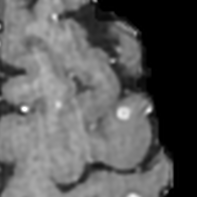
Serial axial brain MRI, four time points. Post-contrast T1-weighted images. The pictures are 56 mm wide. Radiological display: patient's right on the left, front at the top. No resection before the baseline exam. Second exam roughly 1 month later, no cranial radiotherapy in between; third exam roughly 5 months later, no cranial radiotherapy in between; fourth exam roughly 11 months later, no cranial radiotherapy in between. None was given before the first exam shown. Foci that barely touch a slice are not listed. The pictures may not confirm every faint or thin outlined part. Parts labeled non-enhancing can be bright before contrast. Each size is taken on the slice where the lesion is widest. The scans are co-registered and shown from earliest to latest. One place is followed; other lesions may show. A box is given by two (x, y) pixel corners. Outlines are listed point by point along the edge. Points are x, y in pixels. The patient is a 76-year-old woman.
First exam: 5 × 5 mm, 0.06 mL, outline (122, 105) (132, 109) (132, 116) (127, 120) (117, 118) (117, 108).
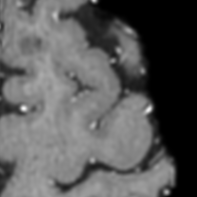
Second exam: no lesion outlined at this place.
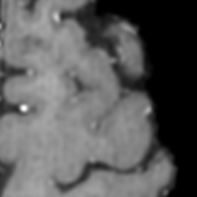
Third exam: no lesion outlined at this place.
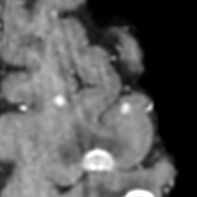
Fourth exam: 4 mm, 0.03 mL, box (119, 102)-(132, 115).
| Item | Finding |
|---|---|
| Lesion | lesion in the left frontal lobe |
| Second exam | has no outline now; it measured 5 mm |
| Third exam | still has no outline |
| Fourth exam | is outlined again and measures 4 mm |